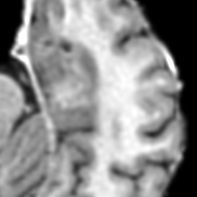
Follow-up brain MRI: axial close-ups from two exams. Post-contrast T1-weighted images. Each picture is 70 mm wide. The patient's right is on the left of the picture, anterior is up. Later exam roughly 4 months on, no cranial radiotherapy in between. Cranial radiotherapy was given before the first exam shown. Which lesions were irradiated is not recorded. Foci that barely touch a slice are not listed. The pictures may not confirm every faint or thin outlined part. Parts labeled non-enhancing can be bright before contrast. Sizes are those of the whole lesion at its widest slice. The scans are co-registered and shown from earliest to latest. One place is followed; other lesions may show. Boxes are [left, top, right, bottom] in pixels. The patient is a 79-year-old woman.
First exam: 3 mm, 0.008 mL, box [154, 112, 160, 119].
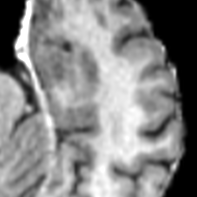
Second exam: 3 mm, 0.004 mL, faint, box [154, 111, 160, 117].
Target: a lesion in the left temporal lobe. On the second exam, it measures 3 mm, previously 3 mm (volume 0.008 to 0.004 mL).